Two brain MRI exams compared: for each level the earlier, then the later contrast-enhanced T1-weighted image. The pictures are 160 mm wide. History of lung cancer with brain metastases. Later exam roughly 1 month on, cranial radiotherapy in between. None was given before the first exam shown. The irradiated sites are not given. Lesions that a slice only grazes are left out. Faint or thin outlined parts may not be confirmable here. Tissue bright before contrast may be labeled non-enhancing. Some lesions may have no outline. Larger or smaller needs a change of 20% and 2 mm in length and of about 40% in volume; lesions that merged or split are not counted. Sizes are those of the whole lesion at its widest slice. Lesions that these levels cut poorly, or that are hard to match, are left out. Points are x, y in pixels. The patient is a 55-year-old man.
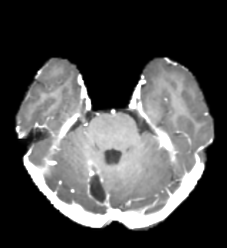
Level 1, earlier: lesion on the right, 6 mm, faint, (82, 118).
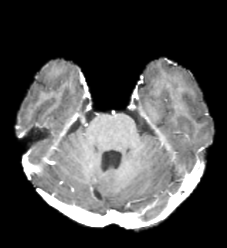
Level 1, later: the lesion on the right increased from 6 to 8 mm (volume 0.04 to 0.06 mL), (82, 117).
- Outlined metastases on the whole exam: one earlier, one now.
- Their total volume went from 0.04 to 0.06 mL.
- Among the lesions described: one larger.